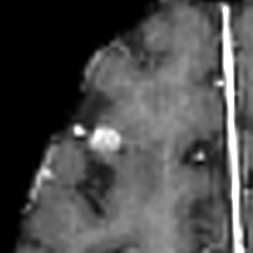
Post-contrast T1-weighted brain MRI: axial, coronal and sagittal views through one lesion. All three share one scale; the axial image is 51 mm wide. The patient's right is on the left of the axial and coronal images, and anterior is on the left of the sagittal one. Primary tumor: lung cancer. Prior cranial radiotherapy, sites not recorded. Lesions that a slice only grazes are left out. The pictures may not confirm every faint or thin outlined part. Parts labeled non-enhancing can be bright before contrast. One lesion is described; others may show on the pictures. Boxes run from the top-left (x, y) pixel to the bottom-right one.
Axial: 7 × 7 mm, box (92, 126) to (120, 154).
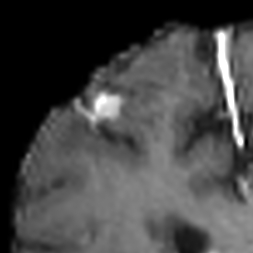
Coronal: 8 × 7 mm, box (92, 92) to (123, 126).
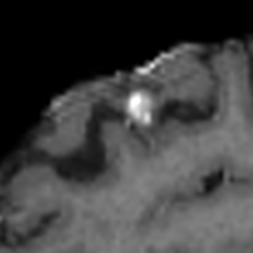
Sagittal: 8 × 6 mm, box (126, 92) to (154, 127).
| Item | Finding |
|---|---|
| Lesion | enhancing metastasis in the right frontal lobe |
| Size | 7 × 7 mm axial, 7 mm high, 0.14 mL |